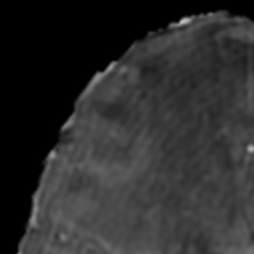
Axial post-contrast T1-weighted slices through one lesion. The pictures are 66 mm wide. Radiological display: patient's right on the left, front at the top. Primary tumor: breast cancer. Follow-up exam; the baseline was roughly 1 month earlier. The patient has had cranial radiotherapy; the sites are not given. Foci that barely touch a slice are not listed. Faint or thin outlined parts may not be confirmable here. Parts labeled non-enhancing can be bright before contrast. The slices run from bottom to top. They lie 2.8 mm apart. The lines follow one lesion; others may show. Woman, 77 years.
Slice 1: the lesion has no outline here.
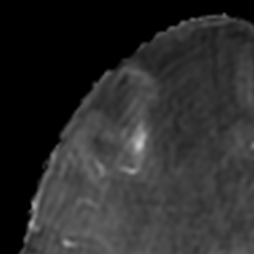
Slice 2: 12 × 5 mm.
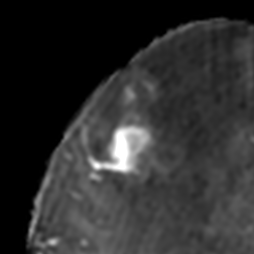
Slice 3: 16 × 16 mm.
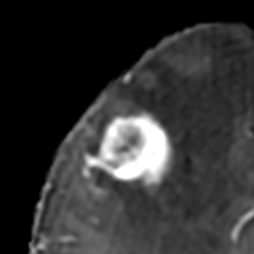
Slice 4: 21 × 20 mm, with a non-enhancing core.
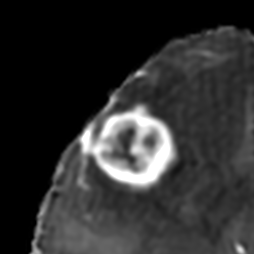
Slice 5: 23 × 22 mm, with a non-enhancing core.
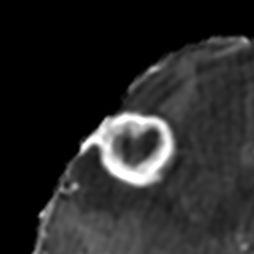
Slice 6: 22 × 20 mm, with a non-enhancing core.
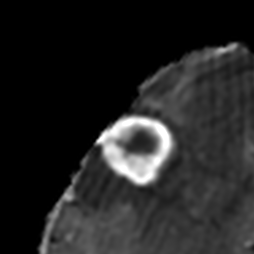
Slice 7: 20 × 19 mm, with a non-enhancing core.
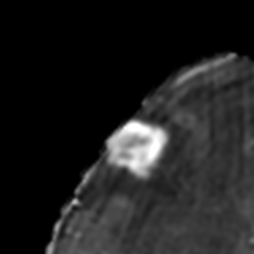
Slice 8: 17 × 15 mm.
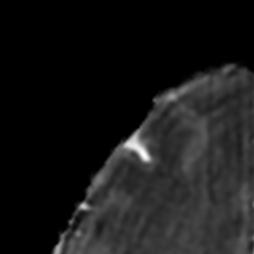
Slice 9: 8 × 6 mm.
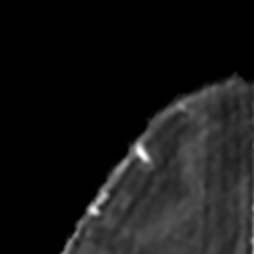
Slice 10: the lesion has no outline here.
Findings: The images show a metastasis in the right frontal lobe. Overall size: 23 × 22 mm axially, 22 mm craniocaudally; volume 4.5 mL. About 19% of the lesion does not enhance.